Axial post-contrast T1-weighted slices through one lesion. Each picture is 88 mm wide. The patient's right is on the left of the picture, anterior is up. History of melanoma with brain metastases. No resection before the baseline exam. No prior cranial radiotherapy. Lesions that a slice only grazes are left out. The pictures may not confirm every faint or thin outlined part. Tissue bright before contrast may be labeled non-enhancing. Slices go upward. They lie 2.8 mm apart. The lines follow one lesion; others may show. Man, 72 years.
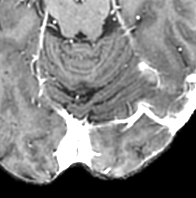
Slice 1: the lesion has no outline here.
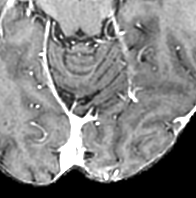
Slice 2: 8 × 7 mm.
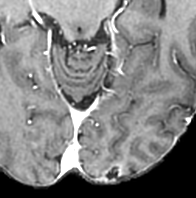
Slice 3: 12 × 7 mm in three parts.
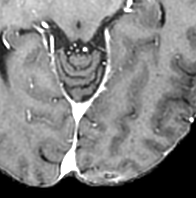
Slice 4: 8 × 6 mm.
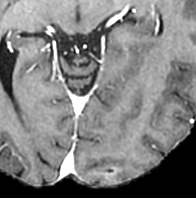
Slice 5: 8 × 4 mm.
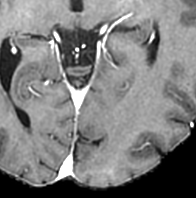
Slice 6: the lesion has no outline here.
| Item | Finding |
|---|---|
| Lesion | enhancing nodule in the left occipital lobe |
| Size | 12 × 7 mm axial, 13 mm high, 0.24 mL |